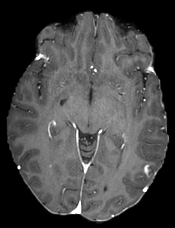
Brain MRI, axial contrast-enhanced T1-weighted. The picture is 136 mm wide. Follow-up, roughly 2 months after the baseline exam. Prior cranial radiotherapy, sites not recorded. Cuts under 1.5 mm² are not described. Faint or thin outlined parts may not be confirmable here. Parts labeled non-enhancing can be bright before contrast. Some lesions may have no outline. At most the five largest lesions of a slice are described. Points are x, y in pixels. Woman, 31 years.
{"lesion 1": "faint lesion in the right cerebral hemisphere, 4 mm; (50, 166)", "lesion 2": "enhancing nodule in the left temporal lobe, 12 × 8 mm, small non-enhancing parts; (147, 171)"}